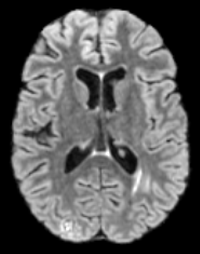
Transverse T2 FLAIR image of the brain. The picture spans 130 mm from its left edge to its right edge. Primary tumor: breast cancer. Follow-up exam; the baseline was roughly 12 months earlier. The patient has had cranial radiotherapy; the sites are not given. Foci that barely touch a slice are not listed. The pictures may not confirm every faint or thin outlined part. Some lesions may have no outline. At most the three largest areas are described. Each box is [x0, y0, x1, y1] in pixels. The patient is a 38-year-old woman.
Findings: An area of bright signal 19 × 12 mm across, edema or treatment change, touches no outlined lesion on this slice. Extent of the bright signal: box [133, 167, 151, 195]. Bright signal of 14 × 11 mm, edema or treatment change, lies around an 8 × 5 mm lesion in the right parieto-occipital region. Extent of the bright signal: box [59, 221, 76, 241].
Impression: Perilesional edema or treatment change.